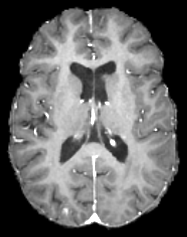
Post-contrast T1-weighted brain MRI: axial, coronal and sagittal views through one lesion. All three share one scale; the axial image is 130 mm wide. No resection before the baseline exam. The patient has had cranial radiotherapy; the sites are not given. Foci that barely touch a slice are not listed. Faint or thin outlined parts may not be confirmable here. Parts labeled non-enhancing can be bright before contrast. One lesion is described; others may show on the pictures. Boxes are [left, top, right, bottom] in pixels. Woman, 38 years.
Axial: 8 × 6 mm, box [61, 206, 69, 217].
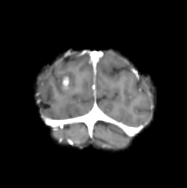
Coronal: 10 × 7 mm, box [60, 75, 70, 89].
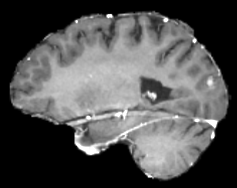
Sagittal: 10 × 7 mm, box [205, 75, 216, 89].
The images show a lesion in the right parieto-occipital region. It measures 8 × 6 mm in the axial plane and 10 mm in total height, with a volume of 0.19 mL. The part labeled non-enhancing makes up 42% of its volume.